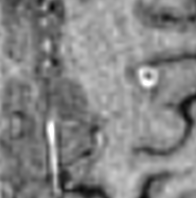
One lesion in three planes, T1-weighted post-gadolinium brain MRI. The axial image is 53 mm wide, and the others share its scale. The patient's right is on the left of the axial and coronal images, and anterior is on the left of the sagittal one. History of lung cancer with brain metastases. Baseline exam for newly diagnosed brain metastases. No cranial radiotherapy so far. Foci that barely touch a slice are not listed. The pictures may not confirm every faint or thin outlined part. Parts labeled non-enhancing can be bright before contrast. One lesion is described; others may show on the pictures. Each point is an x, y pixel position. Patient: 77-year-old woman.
Axial: 7 × 6 mm, (148, 76).
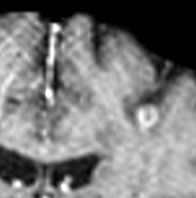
Coronal: 7 × 6 mm, (147, 116).
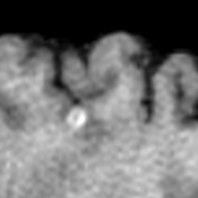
Sagittal: 6 × 6 mm, (77, 117).
The images show a metastasis in the left frontal lobe. Overall size: 7 × 6 mm axially, 6 mm craniocaudally; volume 0.11 mL.